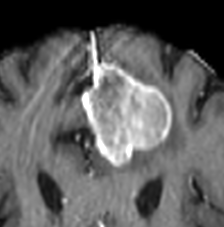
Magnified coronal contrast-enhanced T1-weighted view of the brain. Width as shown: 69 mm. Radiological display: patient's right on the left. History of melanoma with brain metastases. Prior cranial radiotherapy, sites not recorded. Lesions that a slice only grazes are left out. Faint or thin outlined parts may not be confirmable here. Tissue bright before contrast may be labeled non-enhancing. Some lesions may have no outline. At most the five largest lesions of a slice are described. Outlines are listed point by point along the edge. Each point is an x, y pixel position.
- A lesion in the left frontal lobe measures 33 × 28 mm. It has a part labeled non-enhancing. Location in the picture: outline 102,62 156,84 175,110 168,142 138,152 125,168 96,151 80,104.